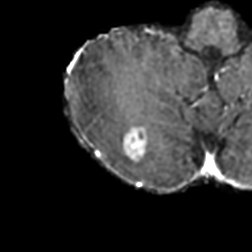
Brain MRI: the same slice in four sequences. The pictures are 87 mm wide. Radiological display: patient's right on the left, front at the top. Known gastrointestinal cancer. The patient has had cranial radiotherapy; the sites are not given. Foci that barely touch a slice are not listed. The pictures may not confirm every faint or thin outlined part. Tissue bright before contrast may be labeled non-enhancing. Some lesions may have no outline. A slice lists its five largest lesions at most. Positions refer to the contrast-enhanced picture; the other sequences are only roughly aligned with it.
T1-weighted post-gadolinium image.
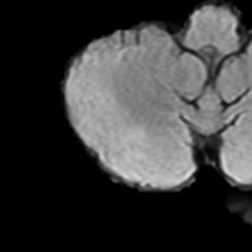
T2 FLAIR image.
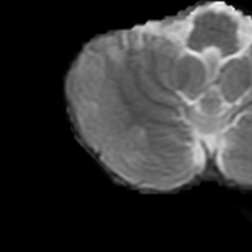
T2-weighted image.
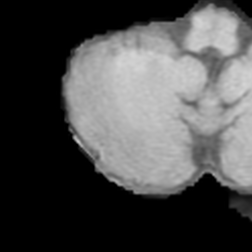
Unenhanced T1-weighted image.
{"lesion 1": "metastasis in the right cerebellar hemisphere, 13 × 10 mm"}